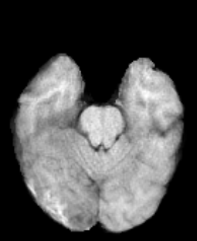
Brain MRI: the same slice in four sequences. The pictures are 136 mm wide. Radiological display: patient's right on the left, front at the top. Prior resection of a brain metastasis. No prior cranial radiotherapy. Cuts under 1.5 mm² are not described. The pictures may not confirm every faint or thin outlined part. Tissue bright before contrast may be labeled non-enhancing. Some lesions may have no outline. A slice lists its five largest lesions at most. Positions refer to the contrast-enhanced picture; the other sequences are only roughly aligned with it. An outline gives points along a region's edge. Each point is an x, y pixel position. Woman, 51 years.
Unenhanced T1-weighted image.
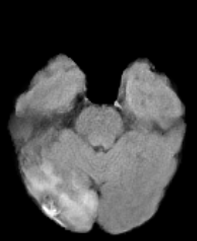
T2 FLAIR image.
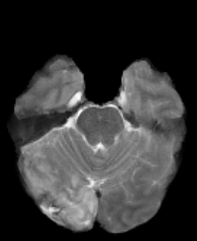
T2-weighted image.
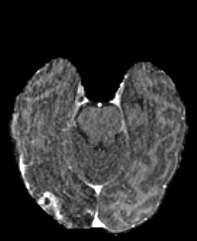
T1-weighted post-gadolinium image.
- A resection cavity of 22 × 13 mm lies in the right parieto-occipital region. T2/FLAIR-bright signal of 52 × 26 mm, edema or treatment change, borders it. Position: outline 47,198 51,200 53,206 56,204 56,200 61,201 62,205 64,206 64,211 62,212 62,213 66,218 66,224 58,223 50,214 47,213 41,206 44,204.
- In the right temporo-occipital region there is enhancing tissue at the cavity margin, 14 mm long and up to 5 mm thick. The bright signal around the cavity reaches it. Location in the picture: outline 47,191 56,196 56,206 52,206 51,202 48,198 43,206 38,205 37,201 43,195 42,193 45,193.